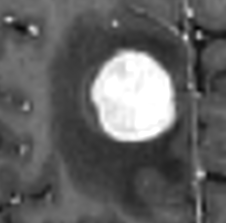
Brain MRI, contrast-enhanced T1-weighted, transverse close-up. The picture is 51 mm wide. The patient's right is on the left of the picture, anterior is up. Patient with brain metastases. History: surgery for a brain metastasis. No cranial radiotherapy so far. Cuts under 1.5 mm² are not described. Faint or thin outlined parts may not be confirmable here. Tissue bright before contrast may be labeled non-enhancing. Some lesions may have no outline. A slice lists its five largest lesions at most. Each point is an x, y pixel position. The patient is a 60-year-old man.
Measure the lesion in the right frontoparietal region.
About 22 × 20 mm.
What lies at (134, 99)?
An enhancing lesion, 22 × 20 mm, lies in the right frontoparietal region.